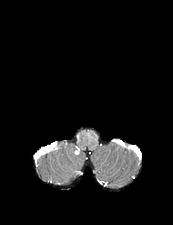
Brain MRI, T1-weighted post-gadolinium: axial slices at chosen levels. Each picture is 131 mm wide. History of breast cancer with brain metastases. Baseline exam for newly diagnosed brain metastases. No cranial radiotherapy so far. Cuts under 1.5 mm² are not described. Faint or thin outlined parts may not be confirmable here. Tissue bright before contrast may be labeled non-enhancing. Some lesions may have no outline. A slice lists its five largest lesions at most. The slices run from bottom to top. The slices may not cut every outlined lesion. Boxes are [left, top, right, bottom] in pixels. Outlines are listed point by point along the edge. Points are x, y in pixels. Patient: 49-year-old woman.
Slice 1: Enhancing nodule in the right medial cerebellum, 5 × 5 mm, box [74, 150, 80, 155].
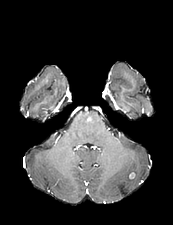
Slice 2: Metastasis in the brainstem, 6 × 5 mm, box [86, 116, 93, 122]; metastasis in the left cerebellar hemisphere, 7 × 5 mm, box [129, 172, 136, 180].
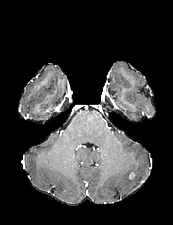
Slice 3: Lesion in the brainstem, 4 mm, box [88, 118, 92, 121]; metastasis in the left cerebellar hemisphere, 7 × 5 mm, box [129, 172, 136, 180].
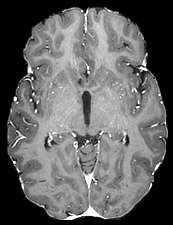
Slice 4: No lesion marked on this slice.
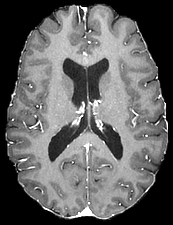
Slice 5: No metastasis recorded here.
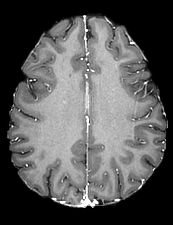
Slice 6: No metastasis recorded here.
- Number of metastases: three; total tumor volume 0.20 mL.
- The largest by volume, 7 × 5 mm, is in the left cerebellar hemisphere.